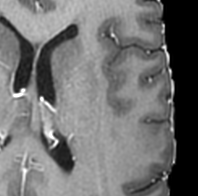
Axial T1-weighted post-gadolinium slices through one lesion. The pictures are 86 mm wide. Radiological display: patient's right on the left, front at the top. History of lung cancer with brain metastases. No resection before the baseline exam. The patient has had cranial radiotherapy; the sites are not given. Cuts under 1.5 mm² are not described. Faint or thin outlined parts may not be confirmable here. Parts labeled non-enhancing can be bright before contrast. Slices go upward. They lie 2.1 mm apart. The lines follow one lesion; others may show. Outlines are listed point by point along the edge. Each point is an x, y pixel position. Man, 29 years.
Slice 1: the lesion has no outline here.
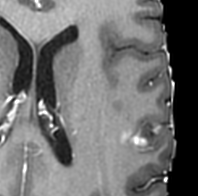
Slice 2: 12 × 6 mm, outline (124, 131) (131, 131) (134, 135) (145, 137) (147, 139) (146, 146) (135, 147) (129, 139) (125, 144) (120, 143) (119, 137).
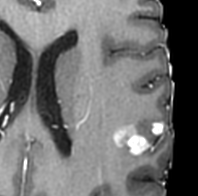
Slice 3: 18 × 14 mm, outline (124, 124) (133, 124) (138, 132) (149, 140) (150, 147) (142, 155) (135, 157) (126, 147) (119, 149) (113, 144) (111, 135) (116, 128).
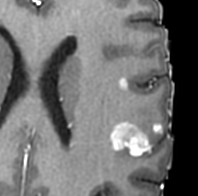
Slice 4: 19 × 14 mm, outline (122, 121) (136, 124) (148, 135) (150, 150) (142, 157) (134, 158) (128, 151) (111, 148) (111, 129).
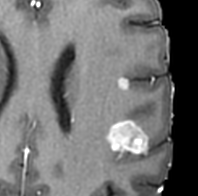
Slice 5: 20 × 16 mm, outline (128, 119) (149, 137) (149, 150) (142, 155) (113, 152) (106, 139) (112, 124).
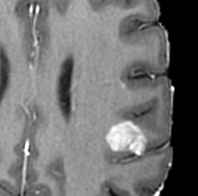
Slice 6: 18 × 15 mm, outline (120, 121) (133, 121) (142, 128) (147, 137) (146, 149) (142, 155) (129, 151) (113, 152) (108, 147) (105, 136) (110, 127).
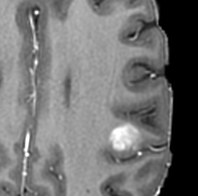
Slice 7: 15 × 13 mm, outline (124, 123) (135, 125) (140, 132) (142, 142) (138, 150) (118, 152) (108, 143) (111, 129).
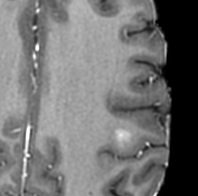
Slice 8: 10 × 9 mm, outline (118, 127) (126, 127) (134, 133) (131, 143) (122, 149) (116, 146) (114, 141) (114, 132).
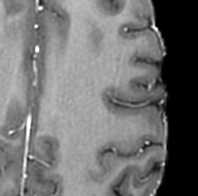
Slice 9: the lesion has no outline here.
Findings: The images show an enhancing lesion in the left frontoparietal region. Overall size: 20 × 16 mm axially, 15 mm craniocaudally; volume 2.0 mL.